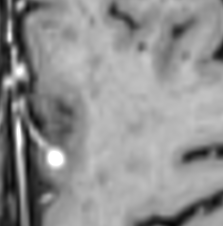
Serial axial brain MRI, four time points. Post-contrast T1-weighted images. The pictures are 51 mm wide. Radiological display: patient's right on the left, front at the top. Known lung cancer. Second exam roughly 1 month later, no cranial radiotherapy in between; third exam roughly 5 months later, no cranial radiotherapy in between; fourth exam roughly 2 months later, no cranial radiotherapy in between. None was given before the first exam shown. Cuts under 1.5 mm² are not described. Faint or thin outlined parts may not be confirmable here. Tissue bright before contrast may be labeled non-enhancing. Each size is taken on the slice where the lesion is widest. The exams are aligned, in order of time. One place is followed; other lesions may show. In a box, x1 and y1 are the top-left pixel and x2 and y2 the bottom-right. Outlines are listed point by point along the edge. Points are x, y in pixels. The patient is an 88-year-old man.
First exam: 6 × 5 mm, 0.07 mL, outline 53,145 58,145 69,156 67,164 61,167 48,166 48,152.
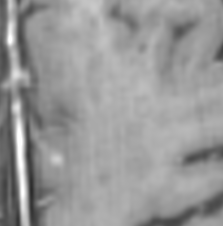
Second exam: 4 mm, 0.03 mL, box x1=51 y1=154 x2=63 y2=167.
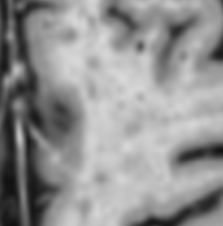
Third exam: 5 mm, 0.02 mL, faint, box x1=48 y1=151 x2=66 y2=164.
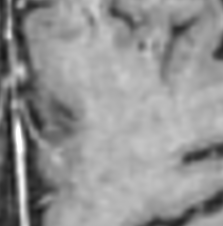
Fourth exam: 4 mm, 0.01 mL, faint, box x1=51 y1=151 x2=63 y2=164.
- A lesion in the left frontal lobe is followed.
- On the second exam, it measures 4 mm against 6 mm before (volume 0.07 to 0.03 mL).
- On the third exam, it measures 5 mm against 4 mm before (volume 0.03 to 0.02 mL).
- On the fourth exam, it measures 4 mm against 5 mm before (volume 0.02 to 0.01 mL).